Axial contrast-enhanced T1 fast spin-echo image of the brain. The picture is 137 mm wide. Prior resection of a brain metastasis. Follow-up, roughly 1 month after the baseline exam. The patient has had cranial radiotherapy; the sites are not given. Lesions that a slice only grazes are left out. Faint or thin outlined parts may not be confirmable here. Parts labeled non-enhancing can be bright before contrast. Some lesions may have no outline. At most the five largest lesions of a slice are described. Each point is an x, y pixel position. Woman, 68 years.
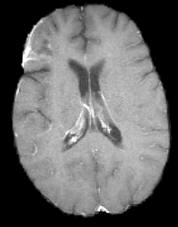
Findings: Postoperative cavity in the right frontal lobe, 18 × 18 mm. Position: (42, 49). There is enhancement along the surgical cavity in the right frontal lobe, measuring 12 × 8 mm. It barely stands out from the surrounding brain here. In the picture: (32, 58).
Impression: Enhancement along the surgical cavity in the right frontal lobe.